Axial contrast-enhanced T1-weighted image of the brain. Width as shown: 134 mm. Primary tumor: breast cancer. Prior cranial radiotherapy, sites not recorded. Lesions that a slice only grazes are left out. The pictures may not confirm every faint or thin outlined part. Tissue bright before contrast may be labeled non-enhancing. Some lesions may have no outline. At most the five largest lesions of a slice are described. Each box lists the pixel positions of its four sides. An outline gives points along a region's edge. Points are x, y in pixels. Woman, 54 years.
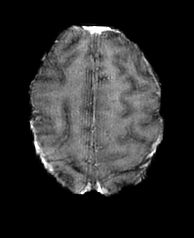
- Three lesions are outlined on this slice.
- There is a thin, surface-based enhancing metastasis over the right frontoparietal region, measuring 49 mm long and up to 5 mm thick. In the picture: outline (30, 120) (35, 121) (34, 124) (34, 126) (36, 129) (35, 132) (37, 133) (37, 139) (40, 146) (46, 154) (45, 157) (48, 160) (49, 164) (53, 164) (56, 172) (61, 177) (62, 183) (59, 183) (57, 179) (44, 167) (44, 164) (40, 159) (39, 155) (36, 153) (34, 146) (35, 141) (34, 135) (30, 126).
- There is a sheet-like enhancing lesion over the left frontal region, measuring 50 mm from end to end in three parts. Location in the picture: parts at (123, 36) and box left=134, top=44, right=138, bottom=48 and outline (144, 58) (146, 58) (146, 59) (148, 60) (149, 63) (151, 65) (152, 70) (156, 78) (159, 82) (160, 88) (161, 89) (161, 95) (159, 95) (156, 92) (156, 87) (157, 86) (157, 85) (154, 81) (152, 76) (150, 74) (148, 70) (148, 67) (145, 64).
- There is a plaque-like enhancing deposit over the left frontal region, measuring 22 mm long and up to 3 mm thick. Position: outline (161, 119) (162, 120) (163, 121) (163, 123) (164, 124) (164, 132) (163, 133) (164, 135) (163, 136) (163, 140) (161, 142) (161, 143) (160, 144) (159, 144) (157, 146) (157, 148) (156, 149) (155, 150) (155, 146) (156, 145) (156, 142) (159, 137) (159, 134) (160, 133) (160, 126) (161, 125).